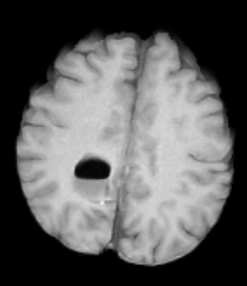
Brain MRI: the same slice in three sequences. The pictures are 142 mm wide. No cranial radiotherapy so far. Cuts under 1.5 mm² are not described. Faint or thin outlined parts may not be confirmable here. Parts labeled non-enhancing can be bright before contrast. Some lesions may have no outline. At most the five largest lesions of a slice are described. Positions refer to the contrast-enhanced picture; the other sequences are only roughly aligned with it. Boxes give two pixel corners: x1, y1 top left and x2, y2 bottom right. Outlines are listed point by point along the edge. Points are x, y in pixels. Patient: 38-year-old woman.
Pre-contrast T1-weighted image.
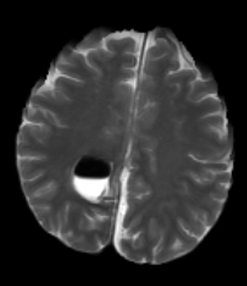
T2-weighted image.
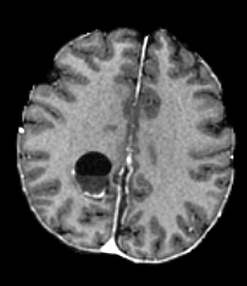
Contrast-enhanced T1-weighted image.
{"cavity": "in the right cerebral hemisphere, 26 × 23 mm, edema 29 × 19 mm; box x1=74 y1=150 x2=113 y2=195", "lesion 1": "enhancing tissue at the cavity margin in the right parieto-occipital region, 25 × 11 mm in three parts, within the edema around the cavity; parts at box x1=71 y1=168 x2=74 y2=175 and box x1=78 y1=185 x2=82 y2=191 and outline 106,188 105,196 102,199 94,199 92,196 86,196 85,195 85,192 88,191 92,195 93,195 95,193 96,195 97,195"}